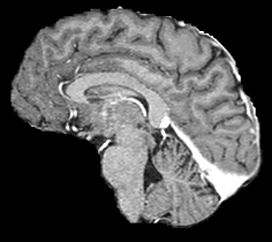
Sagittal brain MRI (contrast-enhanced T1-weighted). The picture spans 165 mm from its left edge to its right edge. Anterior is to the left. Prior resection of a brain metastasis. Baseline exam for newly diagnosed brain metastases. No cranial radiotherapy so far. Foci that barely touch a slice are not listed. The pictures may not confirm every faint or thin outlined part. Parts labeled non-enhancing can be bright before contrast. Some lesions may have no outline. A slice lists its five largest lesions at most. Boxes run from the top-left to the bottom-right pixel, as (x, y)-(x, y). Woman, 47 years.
- A poorly enhancing lesion in the cerebellum near the midline measures 8 × 6 mm. Position: box (204, 196)-(214, 207).